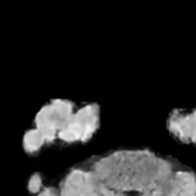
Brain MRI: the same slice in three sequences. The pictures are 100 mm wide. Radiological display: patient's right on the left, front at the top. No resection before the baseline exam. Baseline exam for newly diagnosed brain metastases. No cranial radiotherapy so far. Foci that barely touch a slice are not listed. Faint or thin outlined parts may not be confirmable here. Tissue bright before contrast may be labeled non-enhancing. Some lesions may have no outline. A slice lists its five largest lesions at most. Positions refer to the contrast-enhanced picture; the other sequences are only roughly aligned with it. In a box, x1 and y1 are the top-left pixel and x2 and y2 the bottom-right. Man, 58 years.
T2 FLAIR image.
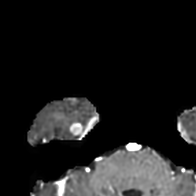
Contrast-enhanced T1-weighted image.
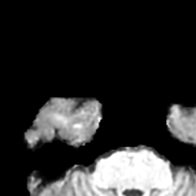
Unenhanced T1-weighted image.
Findings: In the right temporal lobe there is an enhancing metastasis, 8 × 7 mm. Location in the picture: box x1=68 y1=122 x2=84 y2=136.
Impression: Enhancing nodule in the right temporal lobe.